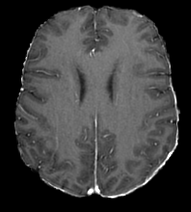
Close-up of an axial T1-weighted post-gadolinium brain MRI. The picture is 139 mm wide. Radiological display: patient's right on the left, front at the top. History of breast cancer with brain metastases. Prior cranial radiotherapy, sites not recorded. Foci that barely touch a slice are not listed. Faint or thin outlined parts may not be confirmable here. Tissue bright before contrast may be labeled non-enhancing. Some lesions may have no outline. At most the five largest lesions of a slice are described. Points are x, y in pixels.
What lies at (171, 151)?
There is a sheet-like enhancing lesion over the left cerebral hemisphere, measuring 112 mm from end to end in three parts.